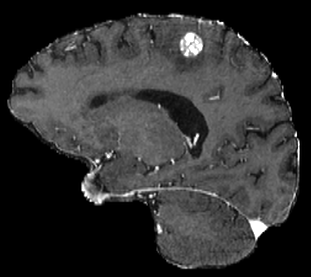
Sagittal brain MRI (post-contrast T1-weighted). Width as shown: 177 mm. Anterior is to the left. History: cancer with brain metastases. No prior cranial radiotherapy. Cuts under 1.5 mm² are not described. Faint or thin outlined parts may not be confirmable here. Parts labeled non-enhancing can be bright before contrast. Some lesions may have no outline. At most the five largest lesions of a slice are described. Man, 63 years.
There is an enhancing metastasis in the left frontoparietal region, measuring 16 × 14 mm.